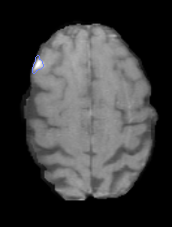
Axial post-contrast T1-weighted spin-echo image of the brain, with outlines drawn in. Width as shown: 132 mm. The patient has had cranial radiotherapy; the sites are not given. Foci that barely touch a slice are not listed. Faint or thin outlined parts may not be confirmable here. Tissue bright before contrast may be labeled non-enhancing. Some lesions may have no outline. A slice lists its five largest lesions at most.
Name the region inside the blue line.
An enhancing lesion in the right frontal lobe measures 14 × 7 mm.